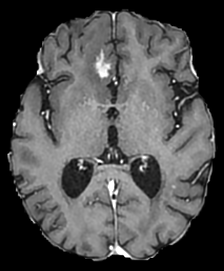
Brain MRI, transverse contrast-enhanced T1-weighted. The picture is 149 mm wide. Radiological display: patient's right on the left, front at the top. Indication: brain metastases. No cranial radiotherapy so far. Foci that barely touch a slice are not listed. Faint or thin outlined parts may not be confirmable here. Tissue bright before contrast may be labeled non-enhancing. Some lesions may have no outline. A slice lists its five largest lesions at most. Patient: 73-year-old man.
- This slice shows two metastases.
- An enhancing lesion, 19 × 13 mm, lies in the right cerebral hemisphere.
- A metastasis in the left temporoparietal region measures 3 mm.